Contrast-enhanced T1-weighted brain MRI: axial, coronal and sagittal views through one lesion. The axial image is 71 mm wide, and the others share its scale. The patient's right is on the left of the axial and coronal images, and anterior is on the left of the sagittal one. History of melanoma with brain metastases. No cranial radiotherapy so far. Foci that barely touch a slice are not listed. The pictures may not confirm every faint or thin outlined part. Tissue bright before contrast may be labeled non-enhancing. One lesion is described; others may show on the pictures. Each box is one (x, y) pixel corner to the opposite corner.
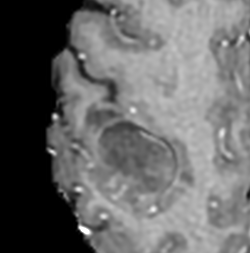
Axial: 26 × 23 mm, faint, box (96, 120) to (177, 207).
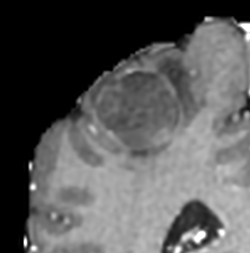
Coronal: 25 × 23 mm in two parts, faint, parts at box (96, 75) to (177, 155) and box (126, 69) to (133, 74).
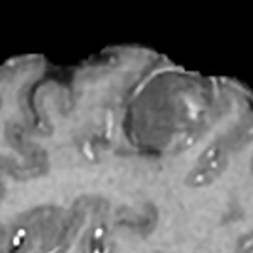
Sagittal: 26 × 22 mm, box (125, 68) to (207, 158).
- There is a ring-enhancing metastasis in the right frontoparietal region.
- Overall size: 26 × 23 mm axially, 25 mm craniocaudally; volume 6.4 mL.
- About 97% of the lesion does not enhance.